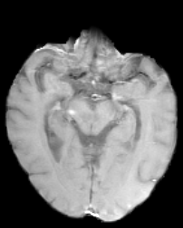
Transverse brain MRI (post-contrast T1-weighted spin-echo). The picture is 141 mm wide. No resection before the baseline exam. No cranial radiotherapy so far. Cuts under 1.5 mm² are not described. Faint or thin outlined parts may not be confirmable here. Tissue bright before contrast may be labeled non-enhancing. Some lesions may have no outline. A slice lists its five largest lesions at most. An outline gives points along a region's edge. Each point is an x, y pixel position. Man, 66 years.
Findings: There is an enhancing lesion in the right cerebral hemisphere, measuring 6 × 4 mm. Position: outline 68,109 73,109 75,110 75,113 68,113 67,112.
Impression: Enhancing metastasis in the right cerebral hemisphere.